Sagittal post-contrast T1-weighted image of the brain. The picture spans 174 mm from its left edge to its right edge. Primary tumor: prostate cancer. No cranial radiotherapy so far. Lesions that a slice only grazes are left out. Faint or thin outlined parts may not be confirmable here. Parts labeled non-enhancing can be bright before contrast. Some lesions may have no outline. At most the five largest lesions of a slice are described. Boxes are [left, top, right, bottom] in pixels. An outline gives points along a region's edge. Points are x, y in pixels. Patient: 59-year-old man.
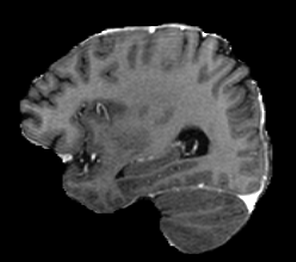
Four lesions are outlined on this slice. A thin, surface-based enhancing metastasis, 15 mm from end to end in two parts, lies over the right frontal region. Location in the picture: parts at box [29, 139, 35, 143] and box [36, 143, 40, 146]. A thin, surface-based enhancing metastasis, 32 mm long and up to 4 mm thick, lies over the right frontal region. Position: outline 142,26 143,28 139,31 134,30 127,31 123,35 115,32 104,38 98,37 90,38 89,36 93,36 99,33 102,33 110,28 125,28 126,27 140,27. There is an enhancing metastasis at the surface of the right frontal lobe, measuring 3 mm. In the picture: box [159, 25, 164, 27]. Over the right frontoparietal region there is a plaque-like enhancing deposit, 84 mm from end to end in five parts. In the picture: largest parts at outline 212,34 215,34 218,36 220,36 224,39 226,39 227,40 227,43 224,43 222,39 212,38 and box [252, 80, 256, 86] and outline 256,92 259,92 262,95 262,100 264,103 264,110 266,111 266,117 264,118 264,126 263,127 263,128 266,129 266,131 260,131 259,130 261,109 259,104 255,100 255,97 258,95.